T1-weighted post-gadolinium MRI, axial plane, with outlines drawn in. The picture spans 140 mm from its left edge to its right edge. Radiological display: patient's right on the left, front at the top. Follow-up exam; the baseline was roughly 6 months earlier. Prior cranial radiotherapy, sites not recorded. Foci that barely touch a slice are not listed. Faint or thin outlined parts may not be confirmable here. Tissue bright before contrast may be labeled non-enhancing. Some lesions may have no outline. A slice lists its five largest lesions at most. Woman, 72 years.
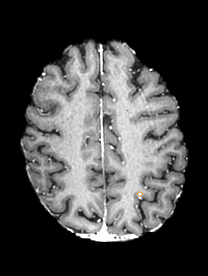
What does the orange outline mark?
In the left parietal lobe there is an enhancing metastasis, 3 mm.